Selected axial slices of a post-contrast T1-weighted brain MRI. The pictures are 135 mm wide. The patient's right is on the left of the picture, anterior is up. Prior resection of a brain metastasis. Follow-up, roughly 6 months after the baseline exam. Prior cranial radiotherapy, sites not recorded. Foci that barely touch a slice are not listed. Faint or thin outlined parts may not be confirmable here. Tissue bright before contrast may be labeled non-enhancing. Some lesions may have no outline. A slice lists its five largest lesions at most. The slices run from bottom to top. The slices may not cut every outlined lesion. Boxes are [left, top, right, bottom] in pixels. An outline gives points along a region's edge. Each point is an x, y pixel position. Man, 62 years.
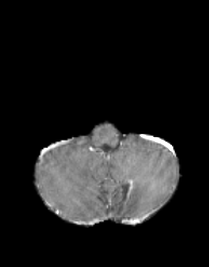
Slice 1: Enhancing tissue at the cavity margin in the left cerebellar hemisphere, 16 mm long and up to 4 mm thick, outline 128,179 133,180 133,190 131,191 130,194 130,200 125,203 126,194 129,189 129,184 127,182; surgical cavity in the left cerebellar hemisphere, 20 × 6 mm; outline 126,182 130,183 130,190 128,191 126,195 126,201 125,205 123,206 123,210 122,212 119,212 119,204 123,198 122,186.
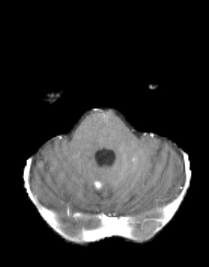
Slice 2: Metastasis in the right medial cerebellum, 7 × 6 mm, outline 96,181 100,181 103,183 103,188 100,191 96,190 95,187 93,186 93,183.
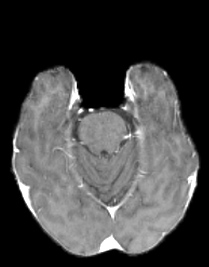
Slice 3: No metastasis recorded here.
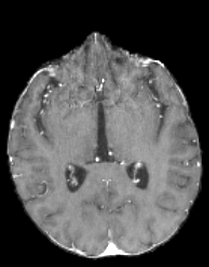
Slice 4: No lesion marked on this slice.
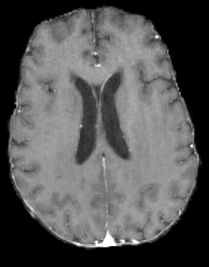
Slice 5: No metastasis recorded here.
- One metastasis of 7 × 6 mm (0.13 mL) lies in the right medial cerebellum.
- Surgical cavity in the left cerebellar hemisphere, 21 × 6 mm, with 0.34 mL of enhancing tissue at its margin.